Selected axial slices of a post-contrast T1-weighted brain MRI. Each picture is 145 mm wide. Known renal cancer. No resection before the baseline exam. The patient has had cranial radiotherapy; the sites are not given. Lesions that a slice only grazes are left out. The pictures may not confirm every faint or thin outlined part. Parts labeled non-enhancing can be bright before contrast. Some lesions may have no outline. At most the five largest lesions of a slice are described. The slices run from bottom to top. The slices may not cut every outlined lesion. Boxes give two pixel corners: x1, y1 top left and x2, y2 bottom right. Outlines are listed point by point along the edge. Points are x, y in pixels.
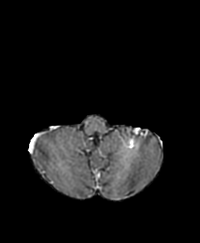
Slice 1: Enhancing nodule in the left cerebellar hemisphere, 12 × 7 mm, box x1=133 y1=128 x2=148 y2=137.
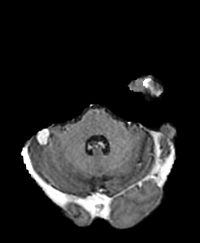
Slice 2: Metastasis in the right cerebellar hemisphere, 13 × 10 mm, box x1=37 y1=129 x2=49 y2=145.
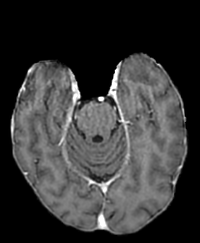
Slice 3: No metastasis recorded here.
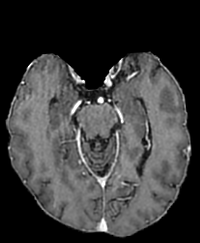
Slice 4: Enhancing metastasis near the tentorium on the right, 3 mm, box x1=78 y1=160 x2=81 y2=164.
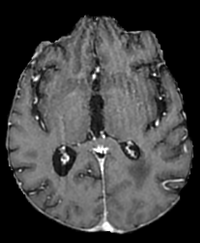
Slice 5: No lesion marked on this slice.
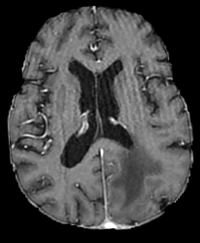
Slice 6: No metastasis recorded here.
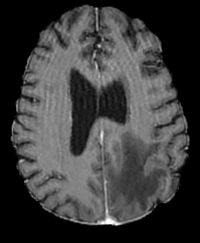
Slice 7: No lesion marked on this slice.
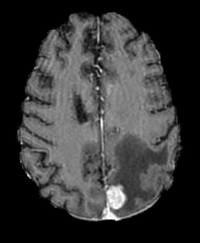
Slice 8: Metastasis in the left parietal lobe, 19 × 16 mm, box x1=106 y1=185 x2=127 y2=210.
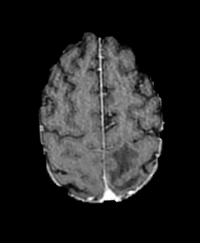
Slice 9: No metastasis recorded here.
Four metastases are outlined on this exam, with a total volume of 3.2 mL. The largest by volume lies in the left parietal lobe and measures 19 × 16 mm.